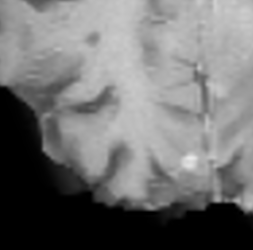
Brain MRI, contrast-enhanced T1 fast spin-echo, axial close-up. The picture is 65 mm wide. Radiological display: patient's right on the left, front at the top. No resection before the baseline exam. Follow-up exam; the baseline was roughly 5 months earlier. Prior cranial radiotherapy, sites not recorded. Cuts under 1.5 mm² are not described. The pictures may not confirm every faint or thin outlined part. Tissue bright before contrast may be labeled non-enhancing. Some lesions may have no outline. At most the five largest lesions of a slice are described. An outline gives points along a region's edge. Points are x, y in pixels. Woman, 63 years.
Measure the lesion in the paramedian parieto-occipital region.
About 6 × 6 mm.
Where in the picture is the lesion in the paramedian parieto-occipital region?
Outline 181,150 198,151 197,171 178,169.